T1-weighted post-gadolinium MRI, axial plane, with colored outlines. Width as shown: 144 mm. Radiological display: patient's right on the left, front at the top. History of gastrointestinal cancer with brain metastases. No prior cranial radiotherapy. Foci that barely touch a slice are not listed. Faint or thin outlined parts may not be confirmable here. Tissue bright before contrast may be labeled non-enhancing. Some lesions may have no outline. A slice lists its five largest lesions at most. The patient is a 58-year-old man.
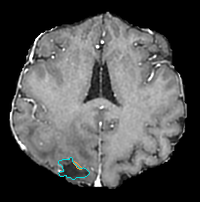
Orange: tumor; cyan: surgical cavity.
There is a surgical cavity in the right frontoparietal region, 23 × 15 mm on this slice. There is enhancement along the surgical cavity in the right frontoparietal region, measuring 7 × 2 mm. It is faint on this slice.